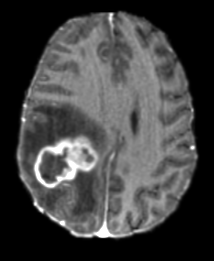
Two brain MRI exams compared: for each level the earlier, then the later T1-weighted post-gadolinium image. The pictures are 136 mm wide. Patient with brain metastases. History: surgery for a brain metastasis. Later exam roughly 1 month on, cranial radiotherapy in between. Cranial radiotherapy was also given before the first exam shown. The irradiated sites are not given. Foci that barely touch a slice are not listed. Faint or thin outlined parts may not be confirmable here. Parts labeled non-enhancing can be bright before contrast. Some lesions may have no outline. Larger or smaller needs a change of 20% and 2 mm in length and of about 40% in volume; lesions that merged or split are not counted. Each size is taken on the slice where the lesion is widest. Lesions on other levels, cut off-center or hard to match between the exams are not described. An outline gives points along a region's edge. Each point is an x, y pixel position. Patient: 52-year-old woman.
Level 1, earlier: lesion in the right cerebral hemisphere, 44 mm, outline 82,135 89,137 96,149 98,159 94,168 57,187 43,187 34,173 36,154 63,137.
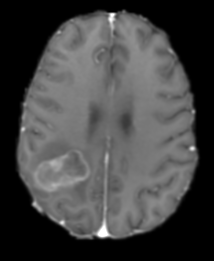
Level 1, later: the lesion in the right cerebral hemisphere measures 37 mm, previously 44 mm (volume 26 to 14 mL), outline 68,150 84,153 91,169 88,180 64,192 48,193 40,189 33,177 37,166.
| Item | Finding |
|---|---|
| Lesions described | 1 |